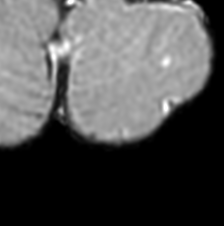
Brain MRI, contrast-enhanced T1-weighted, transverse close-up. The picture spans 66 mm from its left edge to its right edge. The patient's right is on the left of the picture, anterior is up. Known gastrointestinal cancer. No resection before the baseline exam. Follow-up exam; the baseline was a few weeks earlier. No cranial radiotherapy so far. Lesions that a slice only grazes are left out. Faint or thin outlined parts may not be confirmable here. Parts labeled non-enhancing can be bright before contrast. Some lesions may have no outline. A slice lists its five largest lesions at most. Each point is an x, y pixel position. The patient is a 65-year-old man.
Findings: A metastasis, 5 mm, lies in the left cerebellar hemisphere. Location in the picture: (166, 60).
Impression: Enhancing lesion in the left cerebellar hemisphere.